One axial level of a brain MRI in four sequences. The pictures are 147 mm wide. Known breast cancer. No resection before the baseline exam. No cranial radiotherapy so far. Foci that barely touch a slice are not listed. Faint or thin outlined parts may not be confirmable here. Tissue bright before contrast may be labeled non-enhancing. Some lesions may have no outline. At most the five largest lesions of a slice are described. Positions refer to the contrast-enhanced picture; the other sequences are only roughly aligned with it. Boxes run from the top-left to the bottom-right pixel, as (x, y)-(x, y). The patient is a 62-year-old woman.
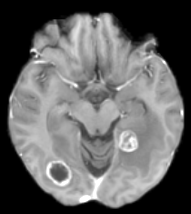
Post-contrast T1-weighted image.
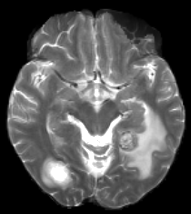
T2-weighted image.
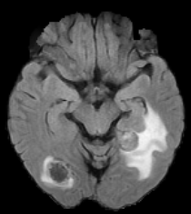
FLAIR image.
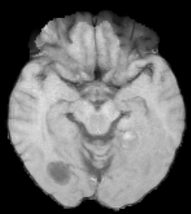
Unenhanced T1-weighted image.
- Two lesions are outlined on this slice.
- A centrally non-enhancing metastasis, 23 × 18 mm, lies in the right temporo-occipital region. A rim of enhancement surrounds a non-enhancing core. T2/FLAIR-bright signal around it, in keeping with edema, spans 30 × 21 mm. Position: box (46, 160)-(73, 186).
- A metastatic lesion, 18 × 17 mm, lies near the tentorium on the left. It enhances as a rim around a non-enhancing center. T2/FLAIR-bright signal around it, in keeping with edema, spans 58 × 36 mm. Location in the picture: box (118, 130)-(139, 153).